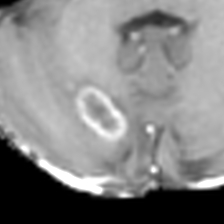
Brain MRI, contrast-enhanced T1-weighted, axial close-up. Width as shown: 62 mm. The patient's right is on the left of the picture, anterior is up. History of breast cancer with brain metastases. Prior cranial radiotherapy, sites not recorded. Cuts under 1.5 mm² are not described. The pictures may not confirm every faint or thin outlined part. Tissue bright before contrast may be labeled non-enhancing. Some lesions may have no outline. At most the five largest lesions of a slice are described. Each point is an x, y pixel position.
- There is a metastatic lesion in the right cerebellar hemisphere, measuring 18 × 11 mm. A rim of enhancement surrounds a non-enhancing core. In the picture: (97, 112).